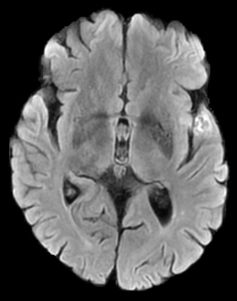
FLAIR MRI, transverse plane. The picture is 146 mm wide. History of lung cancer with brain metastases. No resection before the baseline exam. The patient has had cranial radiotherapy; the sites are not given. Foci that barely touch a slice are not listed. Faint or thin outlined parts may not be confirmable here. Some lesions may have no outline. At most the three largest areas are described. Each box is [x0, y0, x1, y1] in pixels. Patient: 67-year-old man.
The surgical cavity in the left frontotemporal region is bordered by 18 × 14 mm of bright signal, edema or treatment change. Extent of the bright signal: box [194, 110, 218, 138]. Bright signal of 5 × 4 mm, edema or treatment change, lies around the site of surgery in the left temporo-insular region. Extent of the bright signal: box [186, 119, 192, 127].